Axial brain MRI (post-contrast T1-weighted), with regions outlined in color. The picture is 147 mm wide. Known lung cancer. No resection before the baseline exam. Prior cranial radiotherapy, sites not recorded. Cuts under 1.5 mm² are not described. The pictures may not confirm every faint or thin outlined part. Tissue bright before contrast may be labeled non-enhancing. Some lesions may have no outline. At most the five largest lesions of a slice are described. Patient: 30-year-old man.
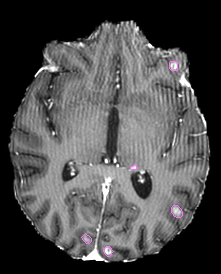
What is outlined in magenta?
There is an enhancing lesion in the right parieto-occipital region, measuring 7 × 5 mm. In the paramedian occipital region there is a metastasis, 6 × 6 mm. An enhancing lesion in the left deep gray matter measures 4 mm. An enhancing lesion in the left frontal lobe measures 7 × 6 mm. A metastatic lesion in the left parietal lobe measures 9 × 6 mm.